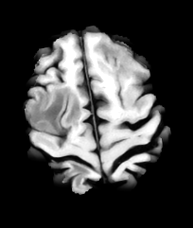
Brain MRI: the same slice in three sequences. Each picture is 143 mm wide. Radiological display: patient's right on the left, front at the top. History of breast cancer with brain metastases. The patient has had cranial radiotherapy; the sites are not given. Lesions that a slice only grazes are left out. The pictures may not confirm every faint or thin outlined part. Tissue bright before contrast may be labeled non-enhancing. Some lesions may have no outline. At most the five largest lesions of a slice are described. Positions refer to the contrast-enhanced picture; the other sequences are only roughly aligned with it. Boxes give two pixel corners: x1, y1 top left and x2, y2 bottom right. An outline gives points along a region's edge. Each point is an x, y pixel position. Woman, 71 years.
Pre-contrast T1-weighted image.
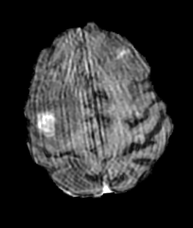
Contrast-enhanced T1-weighted image.
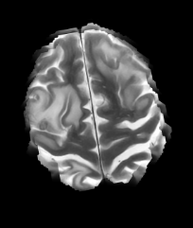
T2-weighted image.
Four metastases lie at this level. An enhancing metastasis, 21 × 18 mm, lies in the right frontal lobe. T2/FLAIR-bright signal around it, in keeping with edema, spans 42 × 39 mm. Position: outline 45,111 53,111 56,116 56,133 51,137 40,134 36,127 37,113. A metastatic lesion in the left frontal lobe measures 11 × 7 mm. Bright T2/FLAIR signal (edema or treatment change) of 22 × 20 mm surrounds it. Position: outline 122,49 129,50 130,53 128,54 124,59 117,59 116,58 117,55 117,51 119,51. A metastasis in the left frontoparietal region measures 8 × 5 mm. T2/FLAIR-bright signal of 6 × 5 mm, in keeping with edema, is outlined beside it. In the picture: outline 139,134 142,134 144,136 144,139 143,140 140,140 140,138 139,137 138,138 138,139 136,141 134,141 134,137 135,136 137,136 137,137. An enhancing lesion, 4 mm, lies in the left frontal lobe. Surrounding edema measures 18 × 9 mm on this slice. Location in the picture: box x1=135 y1=111 x2=139 y2=116.